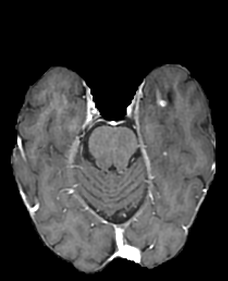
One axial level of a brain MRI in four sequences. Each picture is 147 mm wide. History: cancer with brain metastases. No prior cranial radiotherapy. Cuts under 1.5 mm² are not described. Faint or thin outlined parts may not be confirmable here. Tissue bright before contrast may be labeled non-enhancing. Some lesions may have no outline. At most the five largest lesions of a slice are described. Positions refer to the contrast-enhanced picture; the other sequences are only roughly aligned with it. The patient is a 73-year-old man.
Contrast-enhanced T1-weighted image.
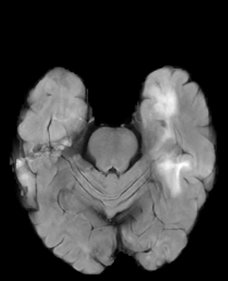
FLAIR image.
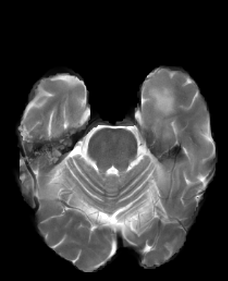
T2-weighted image.
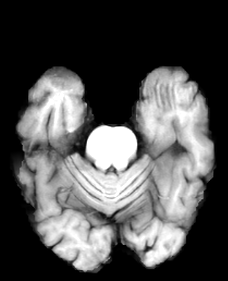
Pre-contrast T1-weighted image.
{"lesions on this slice": 2, "lesion 1": "enhancing nodule in the left temporal lobe, 6 × 6 mm, edema 21 × 16 mm", "lesion 2": "enhancing metastasis in the left temporal lobe, 2 mm, edema 27 × 22 mm"}